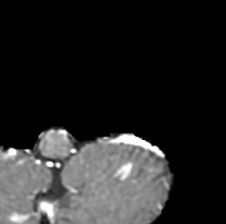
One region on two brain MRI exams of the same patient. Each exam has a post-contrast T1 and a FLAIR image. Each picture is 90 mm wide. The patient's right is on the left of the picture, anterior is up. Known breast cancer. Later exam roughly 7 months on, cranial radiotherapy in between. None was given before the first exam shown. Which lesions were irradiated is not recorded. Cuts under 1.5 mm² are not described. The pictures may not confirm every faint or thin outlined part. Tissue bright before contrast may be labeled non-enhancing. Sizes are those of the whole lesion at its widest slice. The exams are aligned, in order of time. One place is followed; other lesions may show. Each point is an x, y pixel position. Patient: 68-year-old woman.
First exam: 10 × 6 mm, 0.21 mL, (124, 170).
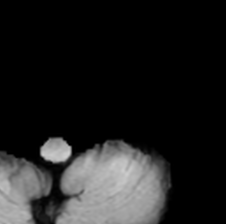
First exam, FLAIR: edema 5 mm at this level, 0.51 mL in all.
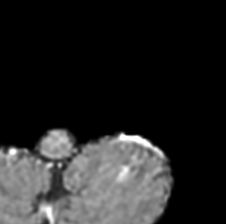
Second exam: 9 × 4 mm, 0.21 mL in two parts, (122, 175).
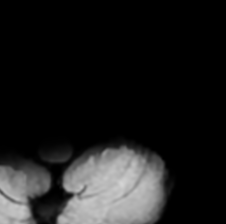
Second exam, FLAIR image.
A lesion in the left cerebellar hemisphere is followed. On the second exam, it has a volume of 0.21 mL, previously 0.21 mL.